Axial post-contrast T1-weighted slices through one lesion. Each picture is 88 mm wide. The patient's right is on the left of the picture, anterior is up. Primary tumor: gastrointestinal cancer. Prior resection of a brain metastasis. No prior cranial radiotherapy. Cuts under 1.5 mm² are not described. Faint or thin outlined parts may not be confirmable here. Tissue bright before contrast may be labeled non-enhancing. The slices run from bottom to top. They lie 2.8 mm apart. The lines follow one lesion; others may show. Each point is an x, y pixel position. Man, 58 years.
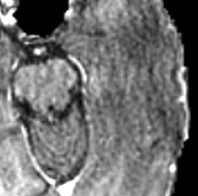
Slice 1: the lesion has no outline here.
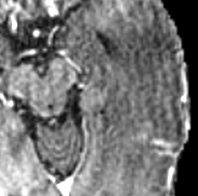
Slice 2: 12 × 5 mm in two parts, parts at (145, 135) and (162, 140).
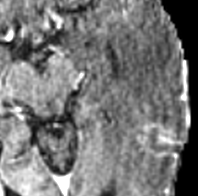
Slice 3: 23 × 16 mm in five parts, largest parts at (146, 149) and (146, 108) and (170, 134).
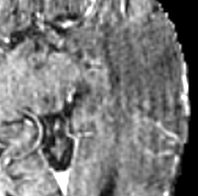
Slice 4: 27 × 19 mm in four parts, largest parts at (137, 116) and (134, 136) and (159, 124).
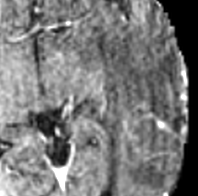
Slice 5: 30 × 21 mm in four parts, largest parts at (142, 110) and (145, 155) and (172, 155).
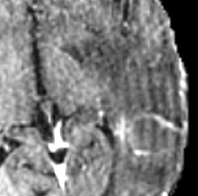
Slice 6: 27 × 21 mm in five parts, largest parts at (123, 121) and (125, 142) and (147, 154).
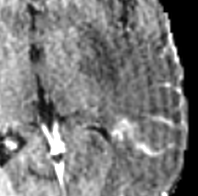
Slice 7: 29 × 15 mm in three parts, parts at (119, 133) and (157, 115) and (171, 124).
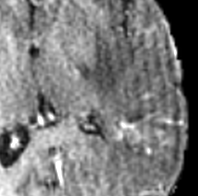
Slice 8: 27 × 14 mm in three parts, parts at (118, 135) and (123, 120) and (162, 114).
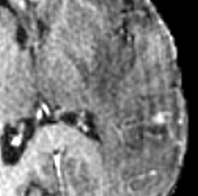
Slice 9: 21 × 4 mm in two parts, parts at (120, 131) and (156, 124).
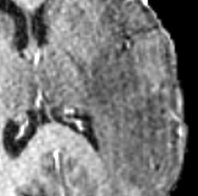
Slice 10: the lesion has no outline here.
There is enhancing tissue at the cavity margin in the left temporal lobe. It extends over 30 mm in the axial plane and 23 mm in height; volume 1.4 mL.